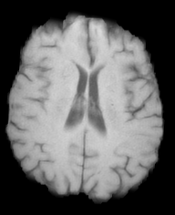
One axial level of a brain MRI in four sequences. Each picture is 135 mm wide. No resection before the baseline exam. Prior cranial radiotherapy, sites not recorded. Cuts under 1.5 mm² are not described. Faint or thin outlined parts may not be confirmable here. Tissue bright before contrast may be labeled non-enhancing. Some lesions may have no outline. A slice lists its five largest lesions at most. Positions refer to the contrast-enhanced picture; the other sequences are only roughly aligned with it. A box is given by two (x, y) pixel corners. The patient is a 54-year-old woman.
Pre-contrast T1-weighted image.
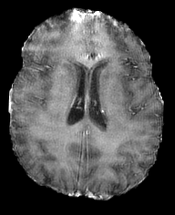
T1-weighted post-gadolinium image.
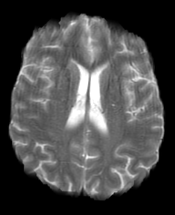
T2-weighted image.
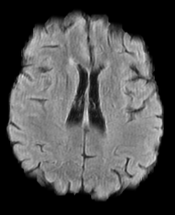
FLAIR image.
- A sheet-like enhancing lesion, 28 mm long and up to 5 mm thick, lies over the right temporoparietal region. Position: box (8, 88)-(13, 125).